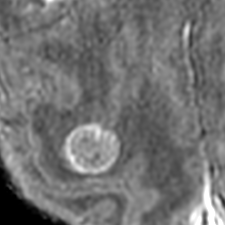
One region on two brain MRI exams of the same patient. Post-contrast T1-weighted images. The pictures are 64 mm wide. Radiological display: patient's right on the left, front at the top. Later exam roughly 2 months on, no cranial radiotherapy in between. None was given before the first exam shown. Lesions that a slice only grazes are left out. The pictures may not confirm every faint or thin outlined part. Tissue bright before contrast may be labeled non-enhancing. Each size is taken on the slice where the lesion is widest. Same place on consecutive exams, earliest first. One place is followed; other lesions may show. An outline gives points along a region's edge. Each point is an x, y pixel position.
First exam: 18 × 16 mm, 2.3 mL, outline (79, 123) (105, 123) (118, 136) (120, 160) (110, 172) (86, 177) (68, 169) (59, 157) (58, 147).
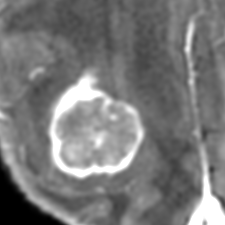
Second exam: 34 × 29 mm, 14 mL, outline (94, 62) (108, 89) (141, 105) (146, 144) (126, 173) (76, 183) (50, 166) (47, 110).
- A lesion in the right frontoparietal region is followed.
- On the second exam, it is larger: 34 mm, previously 18 mm.